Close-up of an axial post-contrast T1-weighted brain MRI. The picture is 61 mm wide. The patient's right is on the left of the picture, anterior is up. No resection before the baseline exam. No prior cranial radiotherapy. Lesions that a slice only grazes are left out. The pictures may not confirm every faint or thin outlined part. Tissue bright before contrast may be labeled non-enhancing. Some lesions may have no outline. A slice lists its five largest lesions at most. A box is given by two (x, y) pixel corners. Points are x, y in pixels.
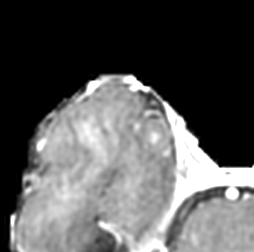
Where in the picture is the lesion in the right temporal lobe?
Box (148, 130)-(162, 142).
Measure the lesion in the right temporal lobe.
About 4 mm.